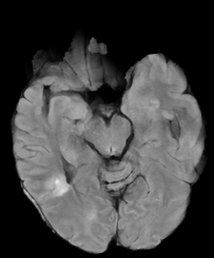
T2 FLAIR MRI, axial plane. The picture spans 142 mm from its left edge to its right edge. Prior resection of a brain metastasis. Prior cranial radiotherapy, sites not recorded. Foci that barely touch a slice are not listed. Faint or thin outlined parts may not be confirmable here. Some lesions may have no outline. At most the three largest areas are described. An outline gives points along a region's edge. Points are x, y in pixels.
{"edema 1": "18 × 16 mm; outline (57, 173) (61, 173) (65, 176) (66, 181) (70, 188) (65, 194) (60, 197) (47, 196) (45, 185) (46, 181)"}